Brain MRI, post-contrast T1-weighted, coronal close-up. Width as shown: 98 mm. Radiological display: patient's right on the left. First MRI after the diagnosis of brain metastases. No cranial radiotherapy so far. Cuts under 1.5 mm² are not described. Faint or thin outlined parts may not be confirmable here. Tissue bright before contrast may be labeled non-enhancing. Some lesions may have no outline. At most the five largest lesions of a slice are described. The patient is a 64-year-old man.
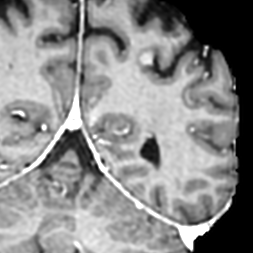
- In the left parietal lobe there is an enhancing lesion, 6 × 6 mm.